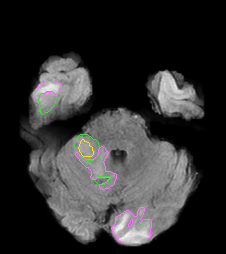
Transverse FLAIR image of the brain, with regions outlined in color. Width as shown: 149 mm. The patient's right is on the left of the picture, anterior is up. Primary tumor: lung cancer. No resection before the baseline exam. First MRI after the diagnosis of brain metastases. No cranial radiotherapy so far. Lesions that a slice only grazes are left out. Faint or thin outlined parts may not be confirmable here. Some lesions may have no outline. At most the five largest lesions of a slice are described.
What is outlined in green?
There is a lesion in the right temporal lobe, measuring 16 × 11 mm. Near the tentorium on the right there is a metastasis, 19 × 16 mm. There is a lesion in the right posterior fossa, measuring 10 × 6 mm. In the left parieto-occipital region there is a metastasis, 2 mm.
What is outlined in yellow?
The non-enhancing core, 12 × 8 mm.
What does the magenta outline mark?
FLAIR-bright signal (edema), covering 7.7 cm² of this slice.